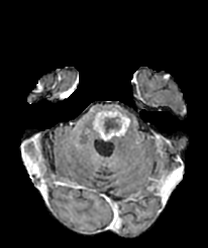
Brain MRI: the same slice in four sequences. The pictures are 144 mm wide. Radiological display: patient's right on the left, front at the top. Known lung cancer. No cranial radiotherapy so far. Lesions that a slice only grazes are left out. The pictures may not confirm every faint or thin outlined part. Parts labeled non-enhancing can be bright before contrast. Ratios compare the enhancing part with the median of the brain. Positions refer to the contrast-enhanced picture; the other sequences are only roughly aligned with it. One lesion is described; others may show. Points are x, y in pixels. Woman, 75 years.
Contrast-enhanced T1-weighted image.
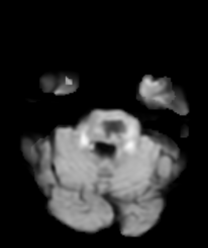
Diffusion-weighted image.
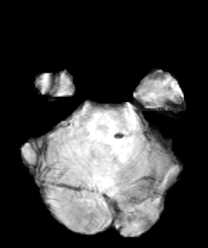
Susceptibility-weighted image.
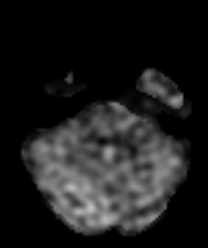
Arterial spin labeling perfusion image.
There is an enhancing mass in the brainstem, measuring 27 × 22 mm. A rim of enhancement surrounds a non-enhancing core. In the picture: (109, 124). There is no marked susceptibility signal loss in it. The ASL signal of the enhancing part is about 0.7 times that of brain.